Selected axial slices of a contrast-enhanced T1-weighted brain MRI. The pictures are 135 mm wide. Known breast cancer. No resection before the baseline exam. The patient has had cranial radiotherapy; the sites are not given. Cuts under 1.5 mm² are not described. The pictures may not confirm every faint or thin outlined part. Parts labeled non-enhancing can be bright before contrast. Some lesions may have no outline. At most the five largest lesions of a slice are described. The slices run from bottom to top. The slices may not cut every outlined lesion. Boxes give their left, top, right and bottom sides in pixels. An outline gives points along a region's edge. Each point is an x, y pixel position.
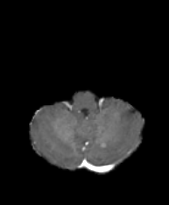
Slice 1: Faint lesion in the left cerebellar hemisphere, 6 × 5 mm, box left=100, top=143, right=106, bottom=148.
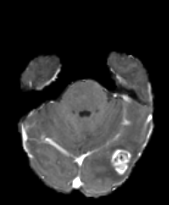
Slice 2: Enhancing mass near the tentorium on the left, 22 × 17 mm.
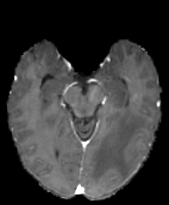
Slice 3: No lesion marked on this slice.
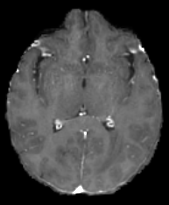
Slice 4: No metastasis recorded here.
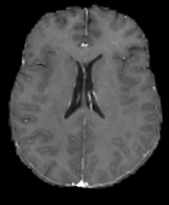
Slice 5: No lesion marked on this slice.
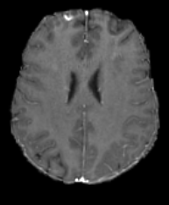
Slice 6: Enhancing nodule in the right frontal lobe, 10 × 9 mm.
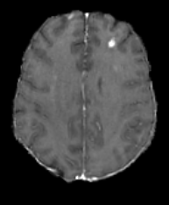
Slice 7: Enhancing metastasis in the right frontal lobe, 8 × 7 mm; enhancing metastasis in the left frontal lobe, 10 × 7 mm.
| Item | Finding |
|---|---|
| Metastases | 4, total 3.7 mL |
| Largest by volume | 22 × 17 mm near the tentorium on the left |